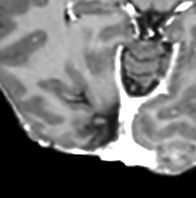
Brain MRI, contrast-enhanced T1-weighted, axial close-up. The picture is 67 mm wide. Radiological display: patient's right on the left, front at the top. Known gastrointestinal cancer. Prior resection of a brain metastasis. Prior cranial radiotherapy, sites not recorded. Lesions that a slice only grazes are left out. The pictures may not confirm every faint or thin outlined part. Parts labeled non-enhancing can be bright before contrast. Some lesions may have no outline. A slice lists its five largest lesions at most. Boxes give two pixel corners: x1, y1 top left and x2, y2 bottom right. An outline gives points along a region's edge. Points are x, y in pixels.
There is a surgical cavity near the tentorium on the right, 14 × 10 mm on this slice. Position: outline 105,113 119,114 121,122 118,130 119,139 104,147 99,144 92,147 91,144 96,138 96,128 104,122 99,117. Enhancement along the surgical cavity near the tentorium on the right measures 4 mm. It is faint on this slice. In the picture: box x1=94 y1=119 x2=104 y2=125.